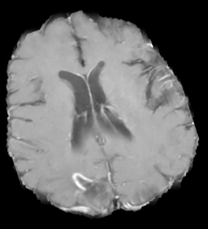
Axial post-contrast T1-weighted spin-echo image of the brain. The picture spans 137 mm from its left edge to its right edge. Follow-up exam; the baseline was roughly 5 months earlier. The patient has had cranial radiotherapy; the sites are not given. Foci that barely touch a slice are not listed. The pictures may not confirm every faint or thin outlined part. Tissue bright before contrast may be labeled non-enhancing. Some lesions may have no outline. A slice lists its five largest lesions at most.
- There is a surgical cavity in the right parieto-occipital region, 30 × 25 mm on this slice.
- Enhancement along the surgical cavity, 12 mm long and up to 4 mm thick, lies in the right parietal lobe.